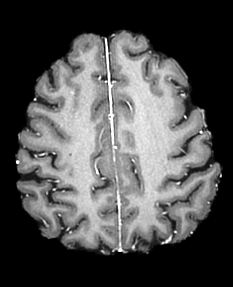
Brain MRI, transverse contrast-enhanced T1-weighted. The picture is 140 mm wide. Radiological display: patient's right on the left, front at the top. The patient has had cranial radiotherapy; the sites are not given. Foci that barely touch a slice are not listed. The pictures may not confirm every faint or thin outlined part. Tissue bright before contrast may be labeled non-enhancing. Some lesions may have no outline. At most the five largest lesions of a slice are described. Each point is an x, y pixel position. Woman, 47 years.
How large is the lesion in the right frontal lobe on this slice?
About 2 mm.
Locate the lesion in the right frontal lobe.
(71, 92).
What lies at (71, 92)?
A metastasis, 2 mm, lies in the right frontal lobe.